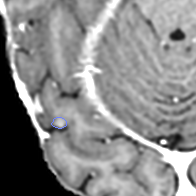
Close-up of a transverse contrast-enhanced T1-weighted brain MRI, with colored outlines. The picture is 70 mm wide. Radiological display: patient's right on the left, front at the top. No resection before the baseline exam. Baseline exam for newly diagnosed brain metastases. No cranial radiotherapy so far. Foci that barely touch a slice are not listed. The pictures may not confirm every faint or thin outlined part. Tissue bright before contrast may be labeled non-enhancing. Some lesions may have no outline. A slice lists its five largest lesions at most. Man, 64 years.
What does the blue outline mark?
There is an enhancing metastasis near the tentorium on the right, measuring 5 × 4 mm.